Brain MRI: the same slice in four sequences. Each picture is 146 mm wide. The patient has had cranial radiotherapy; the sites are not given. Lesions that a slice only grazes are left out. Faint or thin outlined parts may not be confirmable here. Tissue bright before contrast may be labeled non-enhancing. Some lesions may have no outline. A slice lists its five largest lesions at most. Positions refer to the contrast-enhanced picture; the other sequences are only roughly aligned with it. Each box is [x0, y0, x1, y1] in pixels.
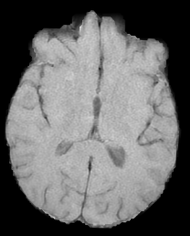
Pre-contrast T1-weighted image.
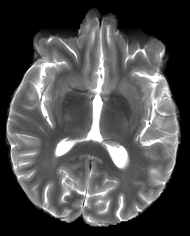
T2-weighted image.
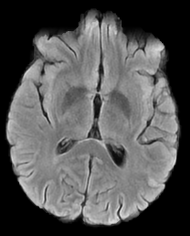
T2 FLAIR image.
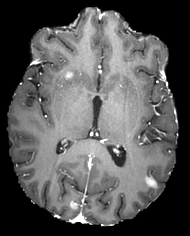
Contrast-enhanced T1-weighted image.
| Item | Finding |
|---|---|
| Lesions on this slice | 3 |
| Lesion 1 | enhancing lesion in the right deep gray matter, 8 × 7 mm; box [65, 71, 74, 80] |
| Lesion 2 | enhancing metastasis in the right parieto-occipital region, 8 × 6 mm; box [70, 201, 79, 210] |
| Lesion 3 | metastasis in the left parietal lobe, 13 × 8 mm; box [144, 176, 158, 188] |